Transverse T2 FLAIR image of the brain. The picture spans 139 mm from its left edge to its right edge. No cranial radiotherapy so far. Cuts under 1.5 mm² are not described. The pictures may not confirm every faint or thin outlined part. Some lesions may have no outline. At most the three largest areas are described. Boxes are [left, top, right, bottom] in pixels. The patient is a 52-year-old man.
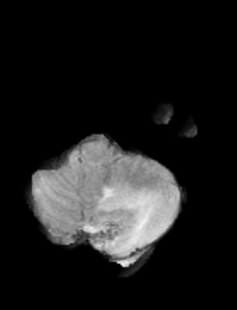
Findings: Bright signal of 43 × 38 mm borders the surgical cavity in the left cerebellar hemisphere. Extent of the bright signal: box [99, 187, 165, 250].
Impression: Perilesional edema.